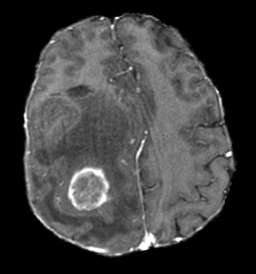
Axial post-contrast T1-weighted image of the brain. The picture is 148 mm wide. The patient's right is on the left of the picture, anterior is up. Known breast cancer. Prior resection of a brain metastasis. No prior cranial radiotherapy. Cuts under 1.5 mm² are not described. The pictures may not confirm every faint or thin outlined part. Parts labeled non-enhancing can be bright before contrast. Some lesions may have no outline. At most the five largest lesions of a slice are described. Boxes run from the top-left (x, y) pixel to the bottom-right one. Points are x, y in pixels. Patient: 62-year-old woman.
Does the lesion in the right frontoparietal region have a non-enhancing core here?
No non-enhancing core is outlined in it.
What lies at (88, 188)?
In the right frontoparietal region there is a metastasis, 30 × 28 mm.
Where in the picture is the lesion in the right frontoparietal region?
Box (66, 164) to (111, 213).